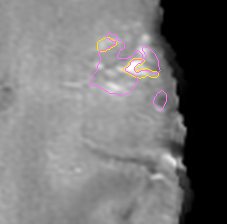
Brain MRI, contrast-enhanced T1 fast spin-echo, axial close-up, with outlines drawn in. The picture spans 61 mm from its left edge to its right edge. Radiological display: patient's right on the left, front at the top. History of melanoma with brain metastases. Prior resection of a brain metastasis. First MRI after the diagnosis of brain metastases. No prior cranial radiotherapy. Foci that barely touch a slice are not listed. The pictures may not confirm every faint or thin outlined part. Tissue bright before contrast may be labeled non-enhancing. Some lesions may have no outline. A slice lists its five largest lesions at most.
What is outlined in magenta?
There is a surgical cavity in the left frontal lobe, 17 × 15 mm on this slice.
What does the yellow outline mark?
Enhancement along the surgical cavity, 5 × 3 mm, lies in the left frontal lobe. It barely stands out from the surrounding brain here. Enhancing tissue at the cavity margin in the left frontal lobe measures 9 × 5 mm.